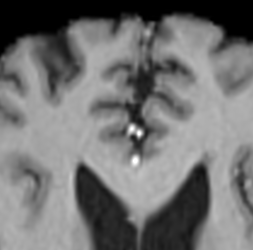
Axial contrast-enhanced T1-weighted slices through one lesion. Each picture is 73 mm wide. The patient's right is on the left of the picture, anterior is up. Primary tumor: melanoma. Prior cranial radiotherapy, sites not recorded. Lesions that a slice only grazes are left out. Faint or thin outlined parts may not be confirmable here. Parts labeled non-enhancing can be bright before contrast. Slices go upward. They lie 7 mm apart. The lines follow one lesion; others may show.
Slice 1: the lesion has no outline here.
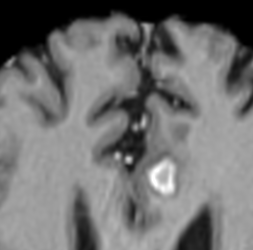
Slice 2: 11 × 9 mm, with a part labeled non-enhancing.
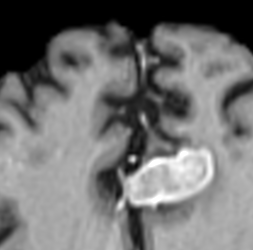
Slice 3: 29 × 16 mm, with a part labeled non-enhancing.
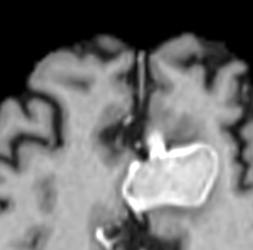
Slice 4: 31 × 25 mm, with a part labeled non-enhancing.
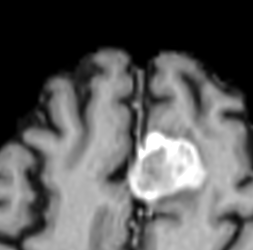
Slice 5: 23 × 21 mm, with a part labeled non-enhancing.
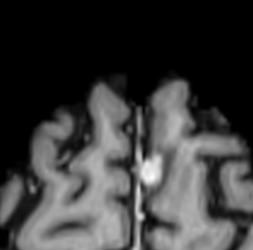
Slice 6: 9 × 6 mm.
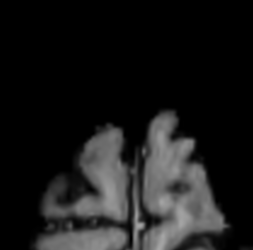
Slice 7: the lesion has no outline here.
{"lesion": "metastasis in the left frontal lobe", "size": "31 × 25 mm axial, 34 mm high, 8.3 mL", "part labeled non-enhancing": "64%"}